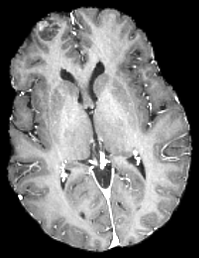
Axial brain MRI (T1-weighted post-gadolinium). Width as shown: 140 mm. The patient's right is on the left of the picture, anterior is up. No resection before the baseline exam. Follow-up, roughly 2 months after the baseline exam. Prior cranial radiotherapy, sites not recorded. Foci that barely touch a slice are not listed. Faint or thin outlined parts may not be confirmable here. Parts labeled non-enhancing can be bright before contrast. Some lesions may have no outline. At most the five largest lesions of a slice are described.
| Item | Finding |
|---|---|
| Lesion 1 | ring-enhancing metastasis in the right frontal lobe, 21 × 16 mm, rim-enhancing |